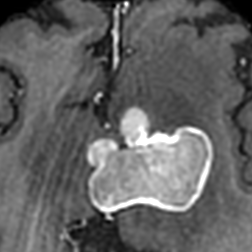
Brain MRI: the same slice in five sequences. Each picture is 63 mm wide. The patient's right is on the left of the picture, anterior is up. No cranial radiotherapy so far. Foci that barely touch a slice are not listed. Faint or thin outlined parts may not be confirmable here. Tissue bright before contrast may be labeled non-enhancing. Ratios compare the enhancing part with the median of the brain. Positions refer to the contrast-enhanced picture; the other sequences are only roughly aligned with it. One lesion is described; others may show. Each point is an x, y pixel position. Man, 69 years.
Post-contrast T1-weighted image.
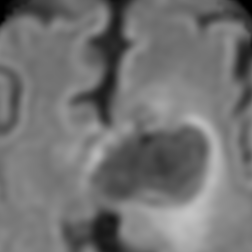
Diffusion-weighted image.
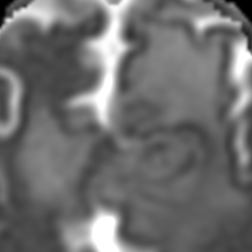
ADC map.
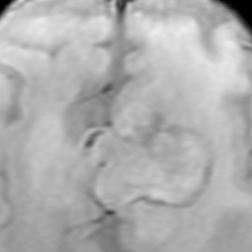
Susceptibility-weighted image.
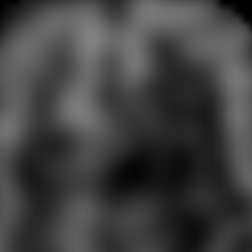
ASL perfusion image.
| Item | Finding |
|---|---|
| Lesion | lesion in the left cerebral hemisphere, 34 × 30 mm, with a part labeled non-enhancing; (139, 166) |
| Susceptibility | no marked signal loss |